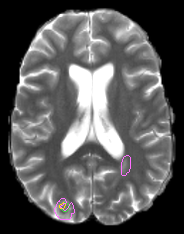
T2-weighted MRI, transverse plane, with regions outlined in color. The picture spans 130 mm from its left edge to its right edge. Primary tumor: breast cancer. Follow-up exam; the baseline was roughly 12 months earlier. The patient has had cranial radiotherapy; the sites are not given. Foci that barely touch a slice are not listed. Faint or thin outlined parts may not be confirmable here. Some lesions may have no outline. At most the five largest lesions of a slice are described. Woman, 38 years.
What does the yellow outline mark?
The part labeled non-enhancing, 4 mm.
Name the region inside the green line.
In the right parieto-occipital region there is a lesion, 6 × 6 mm.
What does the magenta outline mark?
T2-bright signal (edema or treatment change), covering 1.7 cm² of this slice.